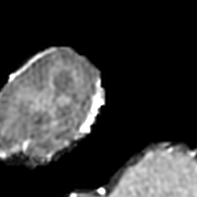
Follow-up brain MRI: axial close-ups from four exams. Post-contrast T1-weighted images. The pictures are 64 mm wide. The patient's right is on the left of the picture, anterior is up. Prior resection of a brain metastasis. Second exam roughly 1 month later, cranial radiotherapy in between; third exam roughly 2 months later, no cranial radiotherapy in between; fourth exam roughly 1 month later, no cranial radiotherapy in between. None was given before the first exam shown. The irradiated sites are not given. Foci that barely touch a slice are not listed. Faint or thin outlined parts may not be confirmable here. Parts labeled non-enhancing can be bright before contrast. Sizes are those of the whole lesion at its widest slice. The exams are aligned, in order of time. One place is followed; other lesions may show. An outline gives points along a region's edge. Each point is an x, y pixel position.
First exam: no lesion outlined at this place.
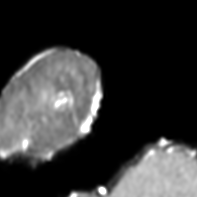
Second exam: 9 × 7 mm, 0.23 mL in two parts, outline 68,91 75,97 75,107 65,112 55,112 49,104 51,97.
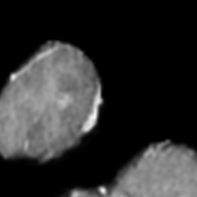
Third exam: 7 × 6 mm, 0.13 mL, faint, outline 58,92 70,92 74,99 64,110 58,109 53,102 54,94.
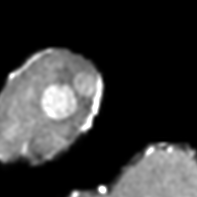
Fourth exam: 21 × 12 mm, 1.1 mL, parts at outline 49,83 69,85 75,95 75,111 72,114 65,118 47,118 43,114 40,91 and outline 82,70 92,73 97,79 97,88 90,96 77,94 73,88 77,73.
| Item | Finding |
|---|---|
| Lesion | lesion in the right temporal lobe |
| Second exam | has newly appeared (9 mm) |
| Third exam | has a volume of 0.13 mL, previously 0.23 mL |
| Fourth exam | has grown from 7 to 21 mm (volume 0.13 to 1.1 mL) |